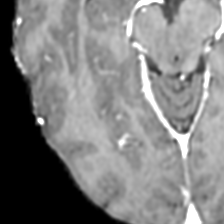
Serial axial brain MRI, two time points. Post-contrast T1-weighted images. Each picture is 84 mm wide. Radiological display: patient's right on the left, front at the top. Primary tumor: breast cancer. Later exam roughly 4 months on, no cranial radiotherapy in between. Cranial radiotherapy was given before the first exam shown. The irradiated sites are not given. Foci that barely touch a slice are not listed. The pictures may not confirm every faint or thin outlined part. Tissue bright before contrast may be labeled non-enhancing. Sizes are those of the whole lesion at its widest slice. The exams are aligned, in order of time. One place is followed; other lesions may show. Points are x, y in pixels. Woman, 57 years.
First exam: 9 × 5 mm, 0.09 mL, parts at (125, 140) and (136, 144).
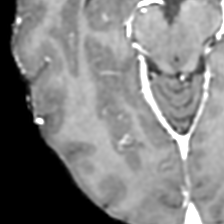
Second exam: 8 × 5 mm, 0.05 mL, faint, (126, 139).
Findings: Target: a metastasis in the right temporo-occipital region. On the second exam, it measures 8 mm, previously 9 mm (volume 0.09 to 0.05 mL).